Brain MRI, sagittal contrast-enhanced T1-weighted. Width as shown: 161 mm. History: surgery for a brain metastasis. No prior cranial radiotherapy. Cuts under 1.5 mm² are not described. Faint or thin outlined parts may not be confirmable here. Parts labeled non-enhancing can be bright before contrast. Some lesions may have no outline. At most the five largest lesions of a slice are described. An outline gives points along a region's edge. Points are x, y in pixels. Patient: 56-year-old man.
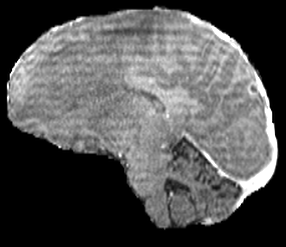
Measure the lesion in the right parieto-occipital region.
About 10 × 8 mm.
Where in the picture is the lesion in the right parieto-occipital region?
Outline (251, 81) (255, 81) (255, 83) (260, 86) (260, 92) (257, 97) (250, 97) (247, 92) (247, 86) (251, 83).